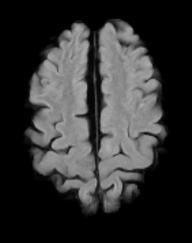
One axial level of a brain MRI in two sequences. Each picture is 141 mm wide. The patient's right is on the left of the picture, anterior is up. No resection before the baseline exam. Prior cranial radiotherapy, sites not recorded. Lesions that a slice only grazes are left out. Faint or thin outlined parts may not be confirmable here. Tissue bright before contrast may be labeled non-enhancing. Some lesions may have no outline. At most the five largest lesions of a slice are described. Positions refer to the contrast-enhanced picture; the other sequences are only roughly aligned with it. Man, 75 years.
FLAIR image.
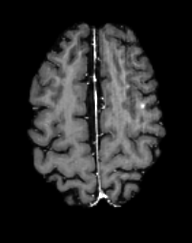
Contrast-enhanced T1-weighted image.
A metastasis, 7 × 6 mm, lies in the left frontal lobe.